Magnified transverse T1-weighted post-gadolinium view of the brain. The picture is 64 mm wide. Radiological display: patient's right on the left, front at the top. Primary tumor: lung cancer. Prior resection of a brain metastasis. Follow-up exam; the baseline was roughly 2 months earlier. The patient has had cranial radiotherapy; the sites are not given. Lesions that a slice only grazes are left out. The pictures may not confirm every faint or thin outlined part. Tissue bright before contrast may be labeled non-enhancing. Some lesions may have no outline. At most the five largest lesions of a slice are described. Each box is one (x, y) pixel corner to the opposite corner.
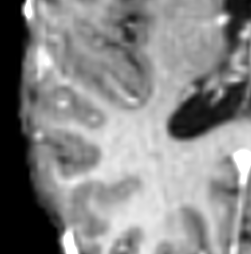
{"lesion 1": "enhancing tissue at the cavity margin in the right temporoparietal region, 8 × 6 mm; box (29, 46) to (54, 77)"}